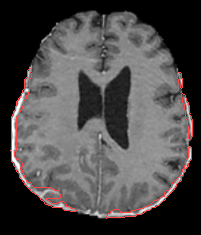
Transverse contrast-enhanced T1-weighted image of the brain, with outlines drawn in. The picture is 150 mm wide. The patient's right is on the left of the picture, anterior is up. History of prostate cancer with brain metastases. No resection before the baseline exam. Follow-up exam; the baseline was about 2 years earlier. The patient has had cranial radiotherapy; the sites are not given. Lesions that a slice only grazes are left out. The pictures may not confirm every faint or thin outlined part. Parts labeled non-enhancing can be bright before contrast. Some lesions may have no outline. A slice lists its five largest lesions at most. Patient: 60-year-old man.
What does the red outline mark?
A sheet-like enhancing lesion on both sides of the midline measures 141 mm from end to end in four parts. There is a sheet-like enhancing lesion over the left frontal region, measuring 11 mm long and up to 3 mm thick. It barely stands out from the surrounding brain here.